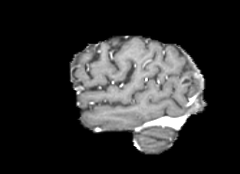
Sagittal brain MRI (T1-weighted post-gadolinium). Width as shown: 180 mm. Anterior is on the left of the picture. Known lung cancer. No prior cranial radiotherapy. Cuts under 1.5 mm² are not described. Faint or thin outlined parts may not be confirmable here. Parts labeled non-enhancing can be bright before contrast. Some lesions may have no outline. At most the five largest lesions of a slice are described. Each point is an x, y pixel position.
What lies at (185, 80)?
An enhancing nodule in the right parieto-occipital region measures 9 × 8 mm. It is ring-enhancing.
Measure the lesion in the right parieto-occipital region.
About 9 × 8 mm.
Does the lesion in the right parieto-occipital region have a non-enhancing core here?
Yes, a non-enhancing core is outlined in it.